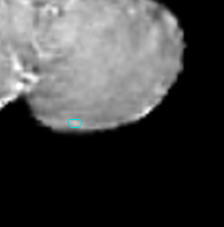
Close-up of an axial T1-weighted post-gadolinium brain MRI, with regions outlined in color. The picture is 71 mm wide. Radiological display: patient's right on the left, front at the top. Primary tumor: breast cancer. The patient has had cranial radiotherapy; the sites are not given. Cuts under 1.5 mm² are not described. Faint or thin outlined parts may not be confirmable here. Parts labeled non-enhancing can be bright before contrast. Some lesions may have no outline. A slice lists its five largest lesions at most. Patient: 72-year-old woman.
Cyan: tumor.
- A lesion in the left cerebellar hemisphere measures 4 mm. Its enhancement is faint at this level.